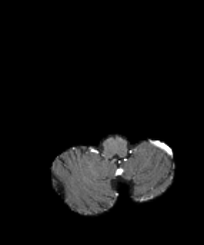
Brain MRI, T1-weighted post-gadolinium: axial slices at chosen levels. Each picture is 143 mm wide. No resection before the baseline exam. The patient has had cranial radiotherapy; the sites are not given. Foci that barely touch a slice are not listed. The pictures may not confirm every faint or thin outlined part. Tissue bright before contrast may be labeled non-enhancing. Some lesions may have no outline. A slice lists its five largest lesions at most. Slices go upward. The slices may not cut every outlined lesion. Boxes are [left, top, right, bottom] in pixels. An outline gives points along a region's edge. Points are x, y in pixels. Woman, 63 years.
Slice 1: Enhancing lesion in the cerebellum near the midline, 9 × 5 mm.
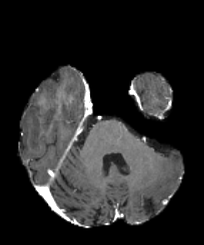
Slice 2: Enhancing lesion in the left cerebellar hemisphere, 5 × 4 mm.
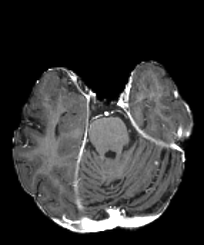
Slice 3: Metastasis near the tentorium on the left, 4 mm.
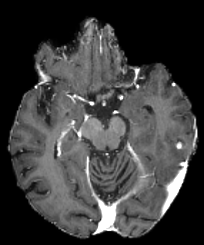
Slice 4: Enhancing lesion in the left temporal lobe, 6 × 6 mm.
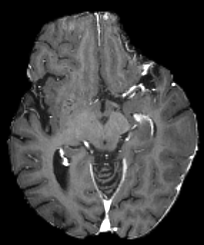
Slice 5: Enhancing lesion in the paramedian frontal region, 4 mm.
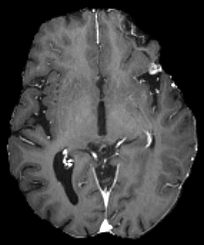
Slice 6: Faint lesion in the right frontal lobe, 3 mm, box [37, 66, 40, 69].
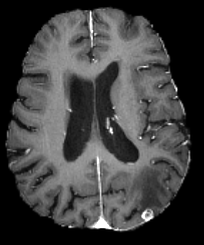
Slice 7: Metastasis in the left parieto-occipital region, 11 × 9 mm.
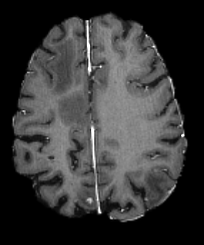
Slice 8: Poorly enhancing lesion in the right frontal lobe, 2 mm, box [44, 64, 46, 67]; enhancing nodule in the paramedian parieto-occipital region, 6 × 5 mm.
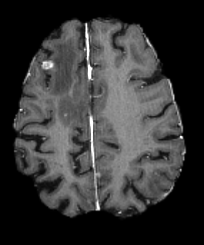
Slice 9: Enhancing nodule in the right frontal lobe, 9 × 7 mm; metastasis in the right frontal lobe, 3 mm; lesion in the paramedian parieto-occipital region, 3 mm, box [87, 199, 91, 203]; enhancing lesion in the paramedian parietal region, 4 mm.
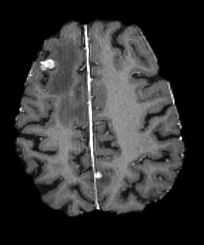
Slice 10: Enhancing metastasis in the right frontal lobe, 11 × 9 mm; enhancing nodule in the paramedian parietal region, 6 × 5 mm.
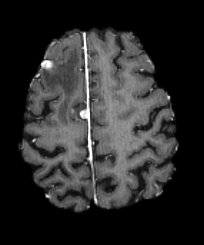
Slice 11: Enhancing nodule in the right frontal lobe, 10 × 8 mm; enhancing nodule in the paramedian frontal region, 8 × 8 mm.
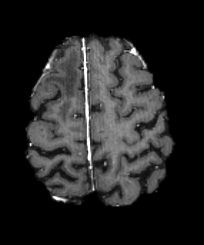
Slice 12: No metastasis is outlined at this level.
Outlined metastases on these slices: 12. The largest by volume lies in the right frontal lobe and measures 11 × 9 mm.